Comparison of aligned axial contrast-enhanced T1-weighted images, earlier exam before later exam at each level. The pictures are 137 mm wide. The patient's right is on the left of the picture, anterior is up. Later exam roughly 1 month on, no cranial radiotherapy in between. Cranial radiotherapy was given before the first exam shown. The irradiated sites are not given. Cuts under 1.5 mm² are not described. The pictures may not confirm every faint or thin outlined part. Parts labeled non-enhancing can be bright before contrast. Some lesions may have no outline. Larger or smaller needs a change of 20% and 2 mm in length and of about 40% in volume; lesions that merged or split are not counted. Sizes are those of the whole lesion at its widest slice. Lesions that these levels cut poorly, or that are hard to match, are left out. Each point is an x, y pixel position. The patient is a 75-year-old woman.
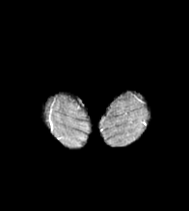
Level 1, earlier: lesion in the left cerebellar hemisphere, 4 mm, faint, (127, 134).
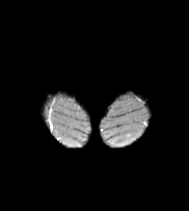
Level 1, later: the lesion in the left cerebellar hemisphere measures 4 mm, previously 4 mm (volume 0.02 to 0.01 mL), (127, 135).
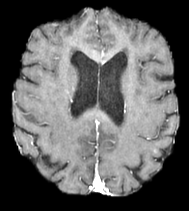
Level 2, earlier: lesion in the left parietal lobe, 4 mm, (154, 150).
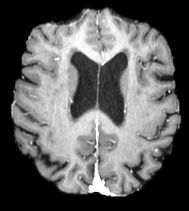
Level 2, later: the lesion in the left parietal lobe measures about the same, 4 mm, (156, 150).
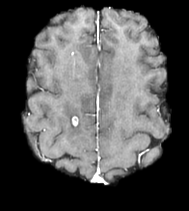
Level 3, earlier: lesion in the right frontal lobe, 9 mm, (74, 120).
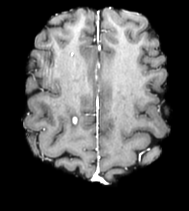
Level 3, later: the lesion in the right frontal lobe measures 7 mm against 9 mm before (volume 0.22 to 0.12 mL), (74, 119).
Among the lesions described: one stable.